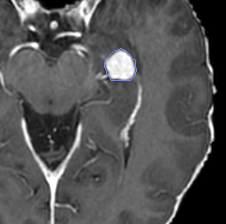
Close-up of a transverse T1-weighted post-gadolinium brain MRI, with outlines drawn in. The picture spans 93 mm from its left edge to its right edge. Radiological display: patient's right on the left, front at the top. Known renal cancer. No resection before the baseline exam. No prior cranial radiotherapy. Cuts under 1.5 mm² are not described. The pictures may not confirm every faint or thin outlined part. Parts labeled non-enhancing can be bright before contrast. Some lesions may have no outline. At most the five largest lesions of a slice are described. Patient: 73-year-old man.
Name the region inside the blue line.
A metastasis, 14 × 13 mm, lies in the left cerebral hemisphere.